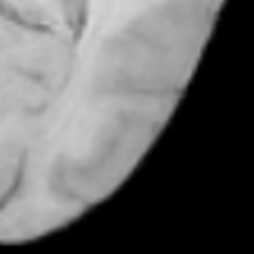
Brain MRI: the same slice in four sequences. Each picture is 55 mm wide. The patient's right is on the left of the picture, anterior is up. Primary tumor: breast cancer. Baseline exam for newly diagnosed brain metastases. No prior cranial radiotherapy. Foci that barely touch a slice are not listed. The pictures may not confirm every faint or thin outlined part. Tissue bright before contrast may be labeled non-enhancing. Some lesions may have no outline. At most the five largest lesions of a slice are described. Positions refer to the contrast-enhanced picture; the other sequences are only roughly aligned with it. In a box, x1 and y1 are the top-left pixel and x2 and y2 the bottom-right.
Unenhanced T1-weighted image.
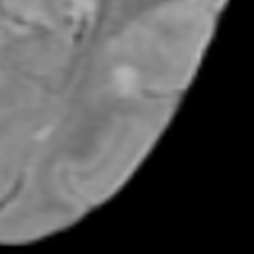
T2 FLAIR image.
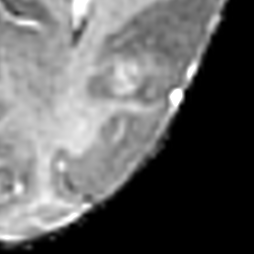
Post-contrast T1-weighted image.
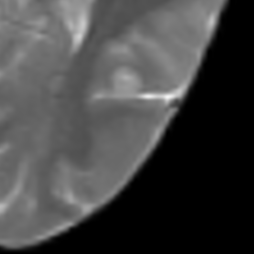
T2-weighted image.
- In the left temporo-occipital region there is a metastasis, 9 × 7 mm. T2/FLAIR-bright signal of 6 × 5 mm, in keeping with edema, is outlined beside it. Location in the picture: box x1=112 y1=59 x2=143 y2=95.